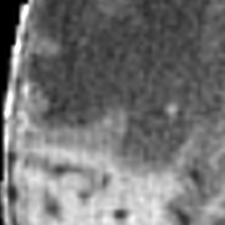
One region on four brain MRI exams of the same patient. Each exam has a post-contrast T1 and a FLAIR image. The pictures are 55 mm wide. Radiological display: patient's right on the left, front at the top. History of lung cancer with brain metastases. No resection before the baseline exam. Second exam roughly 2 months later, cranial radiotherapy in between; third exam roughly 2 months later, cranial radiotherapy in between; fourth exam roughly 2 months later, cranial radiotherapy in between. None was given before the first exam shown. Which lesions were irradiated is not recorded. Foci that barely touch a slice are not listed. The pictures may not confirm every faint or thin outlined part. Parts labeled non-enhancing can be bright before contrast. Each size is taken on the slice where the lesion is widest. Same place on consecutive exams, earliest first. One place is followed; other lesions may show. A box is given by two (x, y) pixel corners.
First exam: 5 mm, 0.02 mL, box (163, 103)-(178, 120).
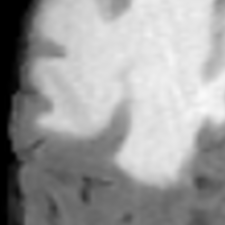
First exam, FLAIR: edema 56 × 55 mm at this level, 33 mL in all.
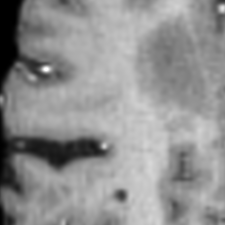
Second exam: no lesion outlined at this place.
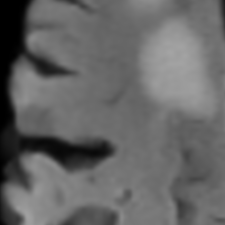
Second exam, FLAIR image.
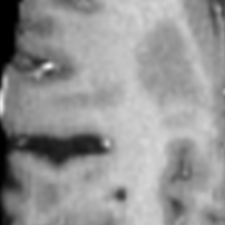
Third exam: no lesion outlined at this place.
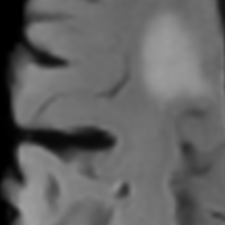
Third exam, FLAIR image.
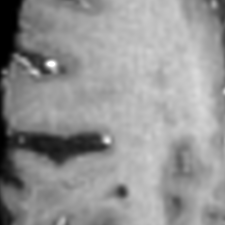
Fourth exam: no lesion outlined at this place.
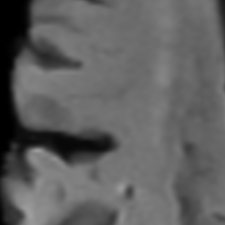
Fourth exam, FLAIR image.
Target: a lesion in the right frontoparietal region. On the second exam, it is not outlined any more (5 mm before). On the third exam, it still has no outline. On the fourth exam, it still has no outline.